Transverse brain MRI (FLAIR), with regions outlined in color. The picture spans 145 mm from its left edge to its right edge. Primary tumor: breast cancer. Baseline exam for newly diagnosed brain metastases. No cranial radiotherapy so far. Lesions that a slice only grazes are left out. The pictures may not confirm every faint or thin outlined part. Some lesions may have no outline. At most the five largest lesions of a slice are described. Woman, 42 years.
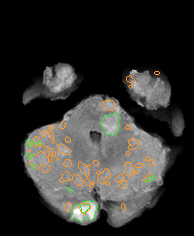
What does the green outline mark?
FLAIR-bright signal (edema), covering 3.3 cm² of this slice.
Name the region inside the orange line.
There is a metastasis in the right cerebellar hemisphere, measuring 57 × 28 mm in nine parts. There is a lesion near the tentorium on the right, measuring 13 × 4 mm in three parts. There is a lesion near the tentorium on the right, measuring 8 × 8 mm. A metastasis, 42 × 33 mm in nine parts, lies in the left cerebellar hemisphere. A lesion, 10 × 7 mm, lies in the left side of the brainstem.